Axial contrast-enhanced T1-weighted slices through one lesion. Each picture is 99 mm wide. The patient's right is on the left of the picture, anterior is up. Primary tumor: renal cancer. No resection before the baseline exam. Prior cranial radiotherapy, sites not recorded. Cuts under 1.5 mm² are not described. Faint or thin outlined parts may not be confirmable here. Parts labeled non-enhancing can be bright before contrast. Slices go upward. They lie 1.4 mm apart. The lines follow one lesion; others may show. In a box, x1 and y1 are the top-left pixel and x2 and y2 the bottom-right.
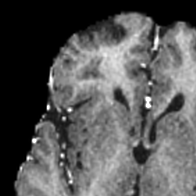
Slice 1: the lesion has no outline here.
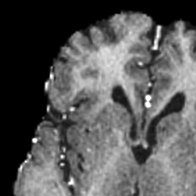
Slice 2: 3 mm, box x1=54 y1=136 x2=60 y2=140.
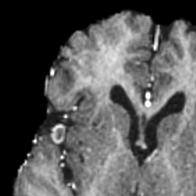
Slice 3: 10 × 8 mm, with a non-enhancing core, box x1=51 y1=123 x2=65 y2=143.
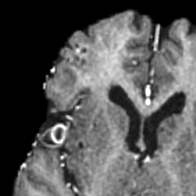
Slice 4: 10 × 9 mm, with a non-enhancing core, box x1=50 y1=123 x2=67 y2=143.
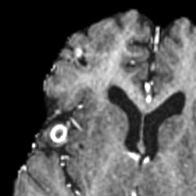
Slice 5: 11 × 10 mm, with a non-enhancing core, box x1=50 y1=123 x2=67 y2=143.
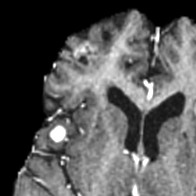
Slice 6: 10 × 9 mm, box x1=48 y1=123 x2=67 y2=143.
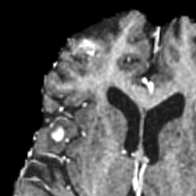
Slice 7: 8 × 7 mm, box x1=50 y1=127 x2=64 y2=142.
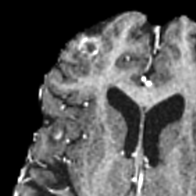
Slice 8: 7 × 4 mm, box x1=54 y1=129 x2=62 y2=140.
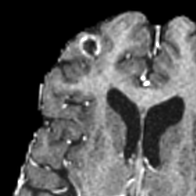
Slice 9: 4 mm, faint, box x1=54 y1=133 x2=60 y2=140.
There is a metastasis in the right fronto-insular region. Overall size: 11 × 10 mm axially, 10 mm craniocaudally; volume 0.49 mL. The non-enhancing core makes up 13% of its volume.